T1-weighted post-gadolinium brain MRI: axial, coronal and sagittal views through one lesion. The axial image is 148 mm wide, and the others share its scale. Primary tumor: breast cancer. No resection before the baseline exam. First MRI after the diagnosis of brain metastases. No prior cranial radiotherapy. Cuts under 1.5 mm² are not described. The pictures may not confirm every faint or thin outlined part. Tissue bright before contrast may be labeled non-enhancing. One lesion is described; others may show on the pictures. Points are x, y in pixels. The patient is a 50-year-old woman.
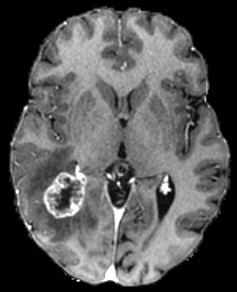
Axial: 31 × 26 mm, (64, 196).
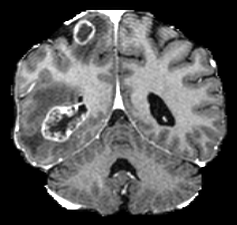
Coronal: 35 × 23 mm, (60, 122).
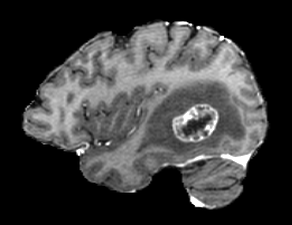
Sagittal: 31 × 24 mm, (199, 121).
{"lesion": "ring-enhancing metastasis in the right cerebral hemisphere", "size": "31 × 26 mm axial, 25 mm high, 9.8 mL", "non-enhancing core": "40%"}